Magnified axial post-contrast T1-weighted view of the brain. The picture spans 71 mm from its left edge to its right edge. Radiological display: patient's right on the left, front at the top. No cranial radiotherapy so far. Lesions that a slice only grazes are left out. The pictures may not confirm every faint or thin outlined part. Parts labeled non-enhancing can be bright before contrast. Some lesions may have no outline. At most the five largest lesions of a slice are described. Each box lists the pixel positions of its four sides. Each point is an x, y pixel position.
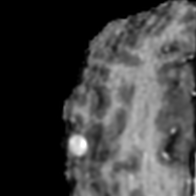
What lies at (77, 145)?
An enhancing lesion in the right frontal lobe measures 9 × 8 mm.
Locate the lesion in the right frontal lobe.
Box left=67, top=135, right=89, bottom=157.
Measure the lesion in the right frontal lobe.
About 9 × 8 mm.